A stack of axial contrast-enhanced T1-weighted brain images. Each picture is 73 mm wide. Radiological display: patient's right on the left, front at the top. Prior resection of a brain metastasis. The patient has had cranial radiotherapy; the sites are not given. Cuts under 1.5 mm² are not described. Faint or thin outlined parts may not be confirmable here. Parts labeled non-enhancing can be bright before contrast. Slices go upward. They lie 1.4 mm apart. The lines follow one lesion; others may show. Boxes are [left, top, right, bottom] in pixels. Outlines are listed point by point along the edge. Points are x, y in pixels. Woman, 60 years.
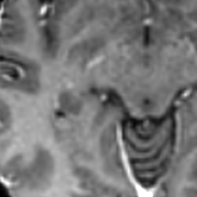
Slice 1: the lesion has no outline here.
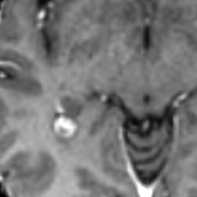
Slice 2: 10 × 8 mm, outline 63,114 77,123 77,131 73,134 73,137 62,137 60,130 59,132 54,131 54,119.
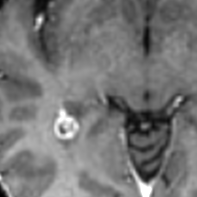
Slice 3: 11 × 10 mm, outline 62,114 71,114 79,121 77,137 58,139 54,136 54,121, with a gap at outline 64,122 71,123 71,131 67,133 59,131.
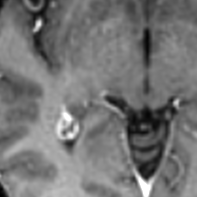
Slice 4: 11 × 9 mm, outline 62,113 71,113 72,117 79,121 79,136 77,139 66,141 58,139 58,121.
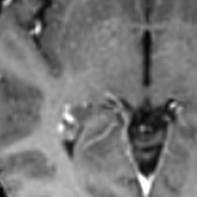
Slice 5: 11 × 8 mm in three parts, parts at outline 59,122 66,127 66,132 64,134 58,133 58,123 and outline 60,113 71,113 73,122 66,122 60,118 and outline 72,128 78,128 79,133 77,137 73,139 68,139 67,133.
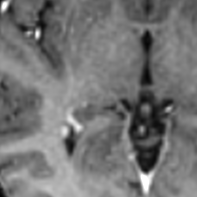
Slice 6: 5 mm, faint, box [60, 126, 68, 137].
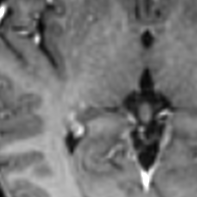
Slice 7: 2 mm, faint, box [62, 128, 68, 134].
There is a metastasis in the right cerebral hemisphere. Overall size: 11 × 10 mm axially, 8 mm craniocaudally; volume 0.30 mL.